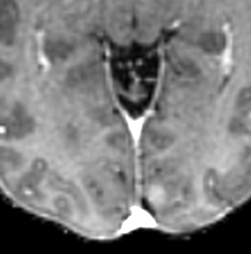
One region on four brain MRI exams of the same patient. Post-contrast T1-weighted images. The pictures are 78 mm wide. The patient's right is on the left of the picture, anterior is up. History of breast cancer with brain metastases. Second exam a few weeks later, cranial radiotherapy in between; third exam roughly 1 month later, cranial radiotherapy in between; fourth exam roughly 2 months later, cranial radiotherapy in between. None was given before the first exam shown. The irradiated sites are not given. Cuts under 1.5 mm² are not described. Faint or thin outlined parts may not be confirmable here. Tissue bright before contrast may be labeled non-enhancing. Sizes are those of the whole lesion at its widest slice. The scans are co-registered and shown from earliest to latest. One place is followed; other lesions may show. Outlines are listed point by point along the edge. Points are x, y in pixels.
First exam: 7 × 6 mm, 0.10 mL, outline 152,185 160,185 165,189 165,201 156,206 148,198.
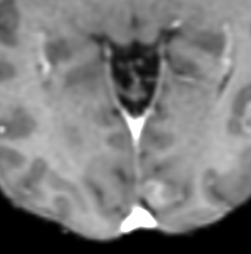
Second exam: 11 × 8 mm, 0.29 mL, outline 149,178 163,180 169,186 171,202 162,208 154,207 146,197 146,181.
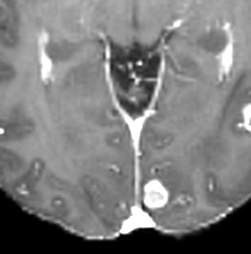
Third exam: 10 × 9 mm, 0.33 mL, outline 151,178 157,178 171,194 164,207 156,210 144,206 144,186.
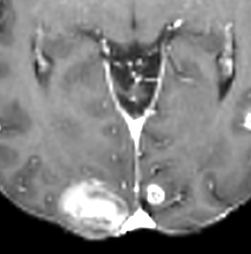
Fourth exam: 8 × 6 mm, 0.15 mL, outline 149,184 165,186 164,202 143,201 143,188.
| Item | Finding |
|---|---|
| Lesion | metastasis in the left occipital lobe |
| Second exam | is larger: 11 mm, previously 7 mm |
| Third exam | measures 10 mm against 11 mm before (volume 0.29 to 0.33 mL) |
| Fourth exam | is smaller: 8 mm, previously 10 mm (volume 0.33 to 0.15 mL) |